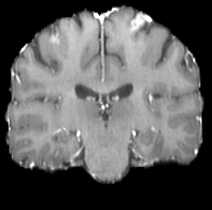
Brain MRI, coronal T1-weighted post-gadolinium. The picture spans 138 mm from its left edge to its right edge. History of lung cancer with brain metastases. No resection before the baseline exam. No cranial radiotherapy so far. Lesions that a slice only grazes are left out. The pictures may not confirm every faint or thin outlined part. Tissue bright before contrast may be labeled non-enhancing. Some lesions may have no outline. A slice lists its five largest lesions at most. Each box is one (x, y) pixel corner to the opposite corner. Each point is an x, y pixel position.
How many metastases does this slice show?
Two: 6 × 5 mm in the right frontoparietal region and 15 × 12 mm in the left frontoparietal region.
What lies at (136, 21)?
In the left frontoparietal region there is a metastasis, 15 × 12 mm.